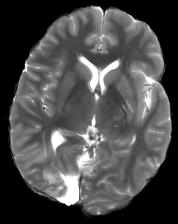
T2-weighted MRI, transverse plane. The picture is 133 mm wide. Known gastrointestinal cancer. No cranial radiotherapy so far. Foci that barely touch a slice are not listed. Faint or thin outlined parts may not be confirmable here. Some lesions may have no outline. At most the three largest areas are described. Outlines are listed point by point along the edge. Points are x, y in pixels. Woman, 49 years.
{"edema 1": "40 × 35 mm near the tentorium on the right; outline (44, 134) (46, 141) (51, 143) (54, 150) (58, 152) (60, 160) (65, 167) (69, 171) (72, 171) (72, 174) (66, 175) (63, 173) (62, 169) (59, 169) (55, 174) (56, 182) (50, 187) (47, 187) (46, 183) (41, 179) (41, 172) (47, 166) (50, 167) (53, 165) (52, 161) (42, 165) (36, 164) (25, 168) (27, 157) (41, 145) (41, 135)"}